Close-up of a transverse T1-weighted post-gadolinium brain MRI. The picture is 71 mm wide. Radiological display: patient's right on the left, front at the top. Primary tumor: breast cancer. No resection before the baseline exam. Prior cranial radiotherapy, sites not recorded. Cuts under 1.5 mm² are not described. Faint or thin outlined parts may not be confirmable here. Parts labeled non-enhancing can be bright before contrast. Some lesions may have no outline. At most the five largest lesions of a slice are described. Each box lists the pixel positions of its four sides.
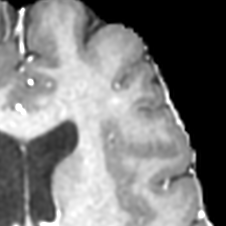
- A lesion, 4 mm, lies in the left frontal lobe. It barely stands out from the surrounding brain here. Location in the picture: box left=109, top=95, right=120, bottom=107.